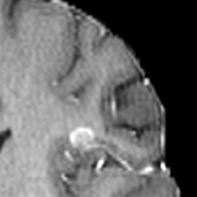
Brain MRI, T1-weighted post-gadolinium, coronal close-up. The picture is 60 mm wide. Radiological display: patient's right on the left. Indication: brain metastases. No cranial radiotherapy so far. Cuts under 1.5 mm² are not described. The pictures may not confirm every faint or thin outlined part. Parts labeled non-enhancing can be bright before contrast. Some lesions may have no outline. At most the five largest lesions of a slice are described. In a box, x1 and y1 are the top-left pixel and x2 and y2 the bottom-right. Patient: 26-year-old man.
An enhancing nodule in the left frontoparietal region measures 9 × 8 mm. In the picture: box x1=68 y1=124 x2=96 y2=152.